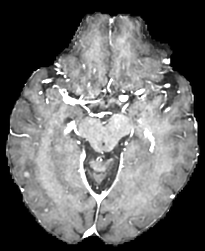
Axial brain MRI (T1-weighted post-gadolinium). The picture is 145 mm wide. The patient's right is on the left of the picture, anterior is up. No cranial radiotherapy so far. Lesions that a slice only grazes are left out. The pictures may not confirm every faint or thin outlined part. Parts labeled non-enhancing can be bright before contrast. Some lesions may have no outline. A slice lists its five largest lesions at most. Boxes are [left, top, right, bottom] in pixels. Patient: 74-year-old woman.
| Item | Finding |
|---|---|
| Lesions on this slice | 2 |
| Lesion 1 | enhancing metastasis in the right temporal lobe, 4 mm; box [24, 172, 29, 177] |
| Lesion 2 | enhancing lesion in the right occipital lobe, 3 mm; box [44, 208, 48, 212] |